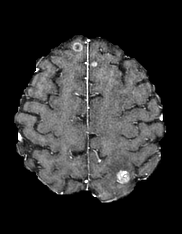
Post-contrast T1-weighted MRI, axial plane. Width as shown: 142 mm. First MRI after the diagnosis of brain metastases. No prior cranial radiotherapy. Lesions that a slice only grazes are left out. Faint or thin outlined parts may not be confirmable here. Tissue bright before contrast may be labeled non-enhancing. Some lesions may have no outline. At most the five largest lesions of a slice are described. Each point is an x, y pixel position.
Findings: Three lesions are outlined on this slice. A metastasis, 10 × 9 mm, lies in the right frontal lobe. Its center does not enhance. Location in the picture: (77, 46). There is an enhancing nodule in the left frontal lobe, measuring 6 × 5 mm. In the picture: (94, 64). In the left parietal lobe there is a metastatic lesion, 13 × 12 mm. Position: (123, 176).
Impression: Multiple brain metastases.